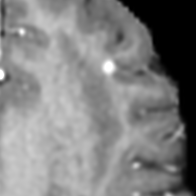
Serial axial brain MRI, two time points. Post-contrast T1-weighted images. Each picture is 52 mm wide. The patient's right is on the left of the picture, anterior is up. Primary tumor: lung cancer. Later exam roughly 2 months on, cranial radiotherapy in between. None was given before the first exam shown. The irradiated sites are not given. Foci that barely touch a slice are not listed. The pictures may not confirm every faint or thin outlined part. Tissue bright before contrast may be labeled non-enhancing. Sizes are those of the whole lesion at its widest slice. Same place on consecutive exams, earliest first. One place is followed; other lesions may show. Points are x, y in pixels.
First exam: 5 mm, 0.05 mL, (108, 67).
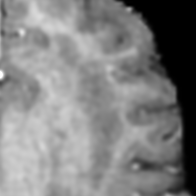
Second exam: 3 mm, 0.008 mL, faint, (110, 68).
Target: a metastasis in the left frontal lobe. On the second exam, it decreased from 5 to 3 mm (volume 0.05 to 0.008 mL).